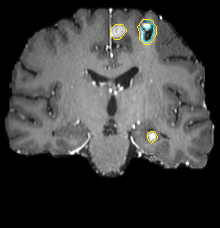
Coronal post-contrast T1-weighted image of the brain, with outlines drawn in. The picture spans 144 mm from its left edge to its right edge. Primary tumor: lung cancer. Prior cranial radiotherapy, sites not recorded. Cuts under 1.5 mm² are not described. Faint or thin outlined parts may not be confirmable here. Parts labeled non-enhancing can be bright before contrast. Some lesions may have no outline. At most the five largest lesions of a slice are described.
Yellow: tumor; cyan: non-enhancing core.
- Three lesions are outlined on this slice.
- An enhancing lesion in the left frontal lobe measures 11 × 9 mm.
- A metastatic lesion in the left frontal lobe measures 16 × 12 mm. It is ring-enhancing.
- An enhancing nodule, 8 × 6 mm, lies in the left cerebral hemisphere.